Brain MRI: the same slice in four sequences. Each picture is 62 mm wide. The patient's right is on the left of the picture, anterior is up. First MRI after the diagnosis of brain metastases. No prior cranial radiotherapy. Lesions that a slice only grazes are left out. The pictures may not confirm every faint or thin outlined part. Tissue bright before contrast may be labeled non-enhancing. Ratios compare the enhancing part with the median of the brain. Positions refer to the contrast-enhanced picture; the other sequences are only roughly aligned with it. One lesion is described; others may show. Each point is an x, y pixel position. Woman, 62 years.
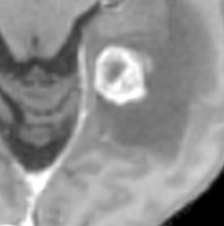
Post-contrast T1-weighted image.
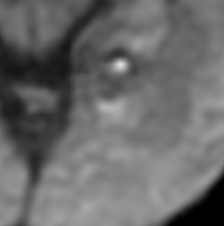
Diffusion-weighted image.
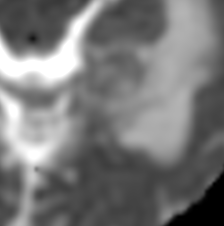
ADC map.
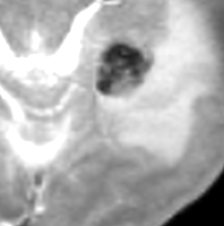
Susceptibility-weighted image.
Findings: There is an enhancing metastasis near the tentorium on the left, measuring 19 × 18 mm. A non-enhancing core lies within it. Location in the picture: (118, 72). The ADC of the enhancing part is about 1.4 times that of brain.